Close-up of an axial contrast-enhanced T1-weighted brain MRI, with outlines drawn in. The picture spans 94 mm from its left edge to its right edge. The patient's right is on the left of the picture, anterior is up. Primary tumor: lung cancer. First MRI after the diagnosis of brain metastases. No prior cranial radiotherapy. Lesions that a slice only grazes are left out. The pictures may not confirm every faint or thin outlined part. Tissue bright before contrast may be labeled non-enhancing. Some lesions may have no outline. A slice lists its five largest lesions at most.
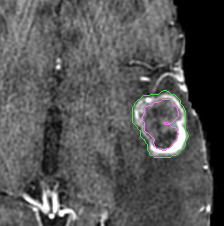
Green: tumor; magenta: non-enhancing core.
A centrally non-enhancing metastasis in the left cerebral hemisphere measures 28 × 22 mm. A rim of enhancement surrounds a non-enhancing core.